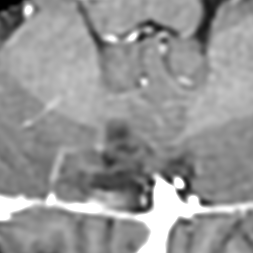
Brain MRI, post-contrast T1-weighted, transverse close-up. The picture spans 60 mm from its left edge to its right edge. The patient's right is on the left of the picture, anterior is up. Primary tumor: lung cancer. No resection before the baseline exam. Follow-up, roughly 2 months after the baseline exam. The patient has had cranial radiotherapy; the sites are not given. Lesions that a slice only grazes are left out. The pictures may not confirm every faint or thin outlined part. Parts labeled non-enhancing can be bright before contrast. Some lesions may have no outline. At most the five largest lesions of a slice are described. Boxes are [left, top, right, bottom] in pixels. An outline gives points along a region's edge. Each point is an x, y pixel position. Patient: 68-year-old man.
{"cavity": "in the right cerebellar hemisphere, 18 × 16 mm; outline 114,123 126,124 136,141 135,152 127,158 131,164 138,163 142,168 145,188 136,198 87,192 76,182 77,171 99,169 100,157 111,146 106,141 106,128", "lesion 1": "enhancing tissue at the cavity margin in the right cerebellar hemisphere, 5 × 3 mm, faint; outline 81,159 98,165 100,169 98,171 83,171 79,167", "lesion 2": "enhancement along the surgical cavity in the right cerebellar hemisphere, 3 mm, faint; box [94, 139, 106, 152]"}